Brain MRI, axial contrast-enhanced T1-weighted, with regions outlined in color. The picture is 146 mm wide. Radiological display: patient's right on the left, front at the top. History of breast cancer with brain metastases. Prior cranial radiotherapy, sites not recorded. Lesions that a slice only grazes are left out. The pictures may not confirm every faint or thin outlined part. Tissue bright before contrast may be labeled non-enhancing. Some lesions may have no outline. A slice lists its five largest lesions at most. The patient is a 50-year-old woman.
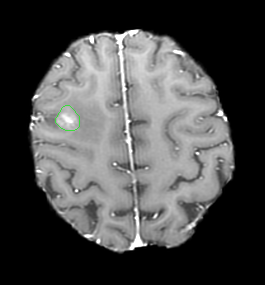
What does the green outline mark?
In the right frontal lobe there is an enhancing metastasis, 14 × 13 mm.